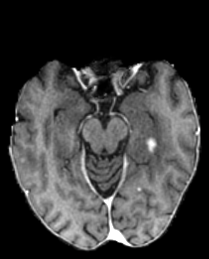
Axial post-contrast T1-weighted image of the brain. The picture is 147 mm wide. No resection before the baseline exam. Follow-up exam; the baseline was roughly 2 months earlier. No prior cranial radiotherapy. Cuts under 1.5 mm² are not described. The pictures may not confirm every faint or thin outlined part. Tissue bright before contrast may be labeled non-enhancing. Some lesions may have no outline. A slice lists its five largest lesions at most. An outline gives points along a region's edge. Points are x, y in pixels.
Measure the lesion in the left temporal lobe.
About 11 × 9 mm.
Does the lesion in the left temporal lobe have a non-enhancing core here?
No non-enhancing core is outlined in it.
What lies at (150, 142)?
An enhancing nodule, 11 × 9 mm, lies in the left temporal lobe.